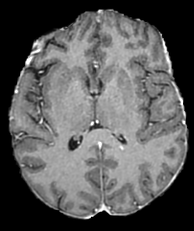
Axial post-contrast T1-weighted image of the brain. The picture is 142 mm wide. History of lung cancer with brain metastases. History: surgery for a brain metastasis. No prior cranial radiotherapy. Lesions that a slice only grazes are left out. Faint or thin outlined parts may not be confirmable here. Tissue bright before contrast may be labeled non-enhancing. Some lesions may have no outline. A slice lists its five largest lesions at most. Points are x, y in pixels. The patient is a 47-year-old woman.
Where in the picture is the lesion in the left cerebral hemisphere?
(121, 147).
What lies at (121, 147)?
There is an enhancing lesion in the left cerebral hemisphere, measuring 4 mm.